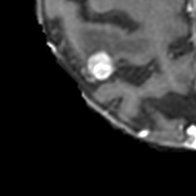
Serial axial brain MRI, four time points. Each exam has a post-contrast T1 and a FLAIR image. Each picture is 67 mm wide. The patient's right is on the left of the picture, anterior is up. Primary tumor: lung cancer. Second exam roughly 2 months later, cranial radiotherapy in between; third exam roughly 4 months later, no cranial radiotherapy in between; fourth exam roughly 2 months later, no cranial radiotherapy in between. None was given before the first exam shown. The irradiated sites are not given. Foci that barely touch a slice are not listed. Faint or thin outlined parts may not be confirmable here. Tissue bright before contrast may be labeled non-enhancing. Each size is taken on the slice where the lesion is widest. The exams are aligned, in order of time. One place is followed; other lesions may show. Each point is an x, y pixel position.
First exam: 11 × 9 mm, 0.66 mL, (100, 66).
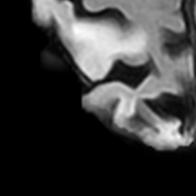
First exam, FLAIR: edema 27 × 19 mm at this level, 4.8 mL in all.
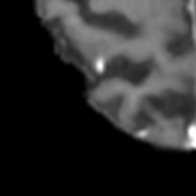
Second exam: 7 × 4 mm, 0.10 mL, (100, 65).
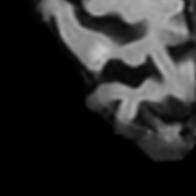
Second exam, FLAIR: edema 8 × 6 mm at this level, 0.09 mL in all.
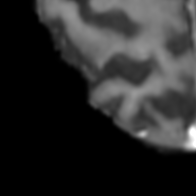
Third exam: no lesion outlined at this place.
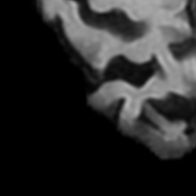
Third exam, FLAIR image.
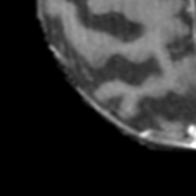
Fourth exam: no lesion outlined at this place.
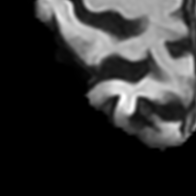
Fourth exam, FLAIR image.
- The images follow a metastasis in the right parietal lobe.
- On the second exam, it decreased from 11 to 7 mm (volume 0.66 to 0.10 mL).
- On the third exam, it is not outlined any more (7 mm before).
- On the fourth exam, it still has no outline.